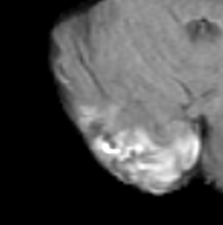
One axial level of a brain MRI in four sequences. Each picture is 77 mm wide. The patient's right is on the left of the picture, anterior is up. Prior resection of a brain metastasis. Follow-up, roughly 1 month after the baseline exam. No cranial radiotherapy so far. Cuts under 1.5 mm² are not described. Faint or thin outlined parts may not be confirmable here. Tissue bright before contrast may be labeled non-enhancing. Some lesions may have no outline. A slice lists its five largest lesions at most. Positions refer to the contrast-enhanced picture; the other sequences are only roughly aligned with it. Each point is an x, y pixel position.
FLAIR image.
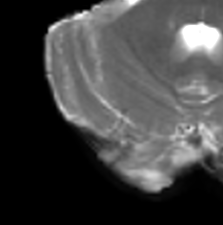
T2-weighted image.
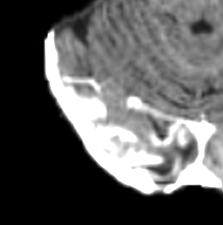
Post-contrast T1-weighted image.
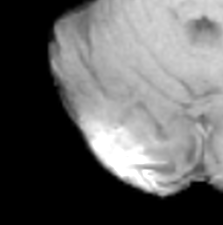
Pre-contrast T1-weighted image.
Findings: A resection cavity of 36 × 14 mm lies near the tentorium on the right. T2/FLAIR-bright signal of 23 × 18 mm, edema or treatment change, borders it. Position: (116, 147).
Impression: Surgical cavity.